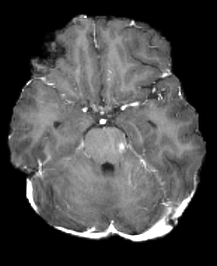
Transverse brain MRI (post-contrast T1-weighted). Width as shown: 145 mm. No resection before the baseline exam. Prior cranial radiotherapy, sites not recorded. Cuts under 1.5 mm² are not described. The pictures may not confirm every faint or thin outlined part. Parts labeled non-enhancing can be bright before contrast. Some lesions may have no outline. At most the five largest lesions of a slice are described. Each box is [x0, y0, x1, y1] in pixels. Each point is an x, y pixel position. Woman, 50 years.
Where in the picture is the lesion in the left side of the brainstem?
Box [118, 141, 126, 154].
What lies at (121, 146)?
A metastasis, 9 × 6 mm, lies in the left side of the brainstem.
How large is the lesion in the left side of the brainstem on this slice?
About 9 × 6 mm.